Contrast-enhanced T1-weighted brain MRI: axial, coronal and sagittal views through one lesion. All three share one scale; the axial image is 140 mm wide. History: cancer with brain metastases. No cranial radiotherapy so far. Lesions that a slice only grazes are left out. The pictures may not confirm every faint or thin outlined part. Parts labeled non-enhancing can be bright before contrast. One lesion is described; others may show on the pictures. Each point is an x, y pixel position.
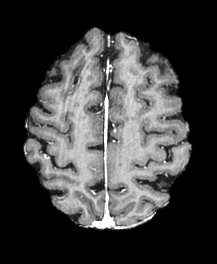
Axial: 6 × 3 mm, (44, 155).
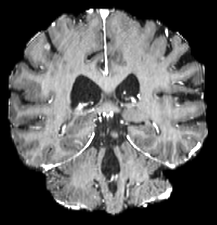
Coronal: 5 × 4 mm, (47, 46).
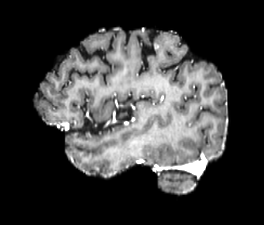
Sagittal: 5 × 4 mm, (156, 46).
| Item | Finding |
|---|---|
| Lesion | metastatic lesion in the right frontoparietal region |
| Size | 6 × 3 mm axial, 5 mm high, 0.04 mL |